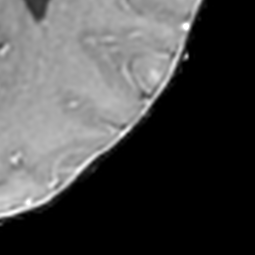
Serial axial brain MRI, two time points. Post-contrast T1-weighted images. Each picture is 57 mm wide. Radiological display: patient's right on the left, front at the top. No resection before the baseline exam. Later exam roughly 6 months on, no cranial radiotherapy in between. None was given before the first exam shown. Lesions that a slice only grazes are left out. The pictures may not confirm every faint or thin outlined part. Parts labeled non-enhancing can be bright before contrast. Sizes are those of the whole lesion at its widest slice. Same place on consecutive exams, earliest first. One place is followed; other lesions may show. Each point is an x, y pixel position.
First exam: 3 mm, 0.007 mL, (155, 75).
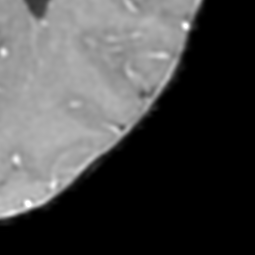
Second exam: no lesion outlined at this place.
Target: a lesion in the left cerebral hemisphere. On the second exam, it is not outlined any more (3 mm before).